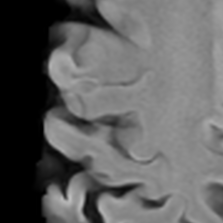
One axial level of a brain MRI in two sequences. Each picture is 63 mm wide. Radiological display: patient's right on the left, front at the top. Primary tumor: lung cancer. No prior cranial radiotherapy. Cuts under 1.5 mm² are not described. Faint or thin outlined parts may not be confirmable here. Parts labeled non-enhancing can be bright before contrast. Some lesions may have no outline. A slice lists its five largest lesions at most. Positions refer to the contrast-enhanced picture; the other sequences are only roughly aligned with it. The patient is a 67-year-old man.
T2 FLAIR image.
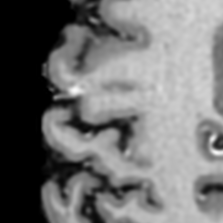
T1-weighted post-gadolinium image.
- In the right frontal lobe there is an enhancing metastasis, 7 × 4 mm. No surrounding edema is seen on this slice.